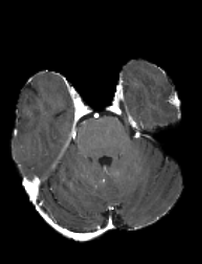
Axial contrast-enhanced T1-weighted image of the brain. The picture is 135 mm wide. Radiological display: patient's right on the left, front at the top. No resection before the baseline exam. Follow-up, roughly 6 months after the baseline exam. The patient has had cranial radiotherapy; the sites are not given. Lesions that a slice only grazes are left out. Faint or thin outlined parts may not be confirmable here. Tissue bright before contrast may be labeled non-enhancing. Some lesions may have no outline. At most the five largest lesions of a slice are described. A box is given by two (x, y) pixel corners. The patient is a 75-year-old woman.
{"lesion 1": "thin, surface-based enhancing metastasis over the left temporal region, 16 × 7 mm; box (169, 87)-(179, 110)"}